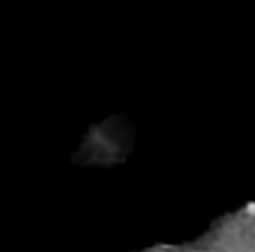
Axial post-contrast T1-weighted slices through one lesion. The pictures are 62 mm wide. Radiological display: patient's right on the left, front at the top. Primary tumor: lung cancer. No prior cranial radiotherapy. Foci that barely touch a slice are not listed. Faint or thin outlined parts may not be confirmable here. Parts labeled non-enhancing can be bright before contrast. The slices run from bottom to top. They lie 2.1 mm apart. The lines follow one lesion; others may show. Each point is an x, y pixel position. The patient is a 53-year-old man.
Slice 1: the lesion has no outline here.
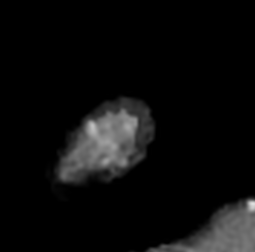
Slice 2: 2 mm, faint, (104, 142).
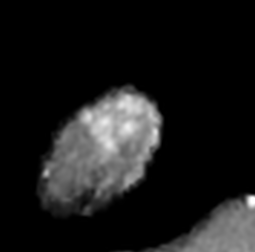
Slice 3: 17 × 10 mm, with a part labeled non-enhancing, (116, 124).
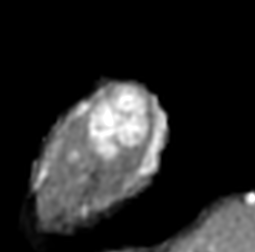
Slice 4: 20 × 15 mm, with a part labeled non-enhancing, (118, 124).
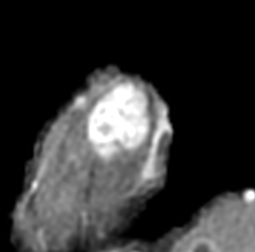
Slice 5: 22 × 16 mm, with a part labeled non-enhancing, (117, 123).
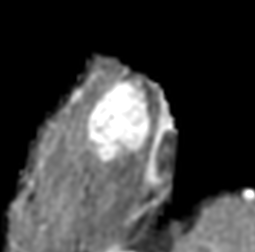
Slice 6: 22 × 16 mm, with a part labeled non-enhancing, (118, 125).
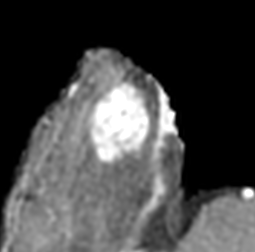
Slice 7: 22 × 15 mm, with a part labeled non-enhancing, (118, 127).
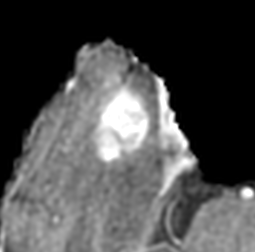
Slice 8: 20 × 14 mm, with a part labeled non-enhancing, (122, 125).
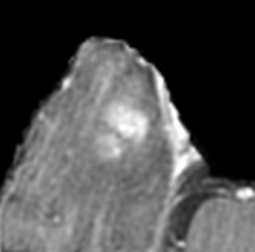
Slice 9: 17 × 12 mm, with a part labeled non-enhancing, (127, 126).
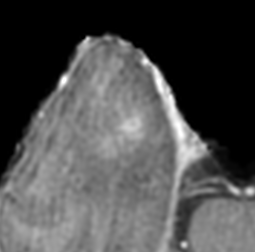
Slice 10: 14 × 8 mm in two parts, with a part labeled non-enhancing, parts at (108, 145) and (132, 127).
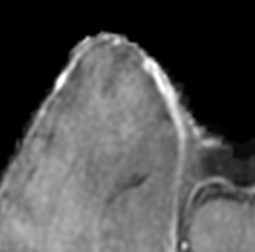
Slice 11: the lesion has no outline here.
The images show a metastasis in the right temporal lobe. Overall size: 22 × 16 mm axially, 19 mm craniocaudally; volume 3.0 mL. The part labeled non-enhancing makes up 59% of its volume.